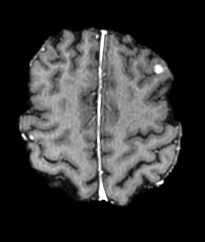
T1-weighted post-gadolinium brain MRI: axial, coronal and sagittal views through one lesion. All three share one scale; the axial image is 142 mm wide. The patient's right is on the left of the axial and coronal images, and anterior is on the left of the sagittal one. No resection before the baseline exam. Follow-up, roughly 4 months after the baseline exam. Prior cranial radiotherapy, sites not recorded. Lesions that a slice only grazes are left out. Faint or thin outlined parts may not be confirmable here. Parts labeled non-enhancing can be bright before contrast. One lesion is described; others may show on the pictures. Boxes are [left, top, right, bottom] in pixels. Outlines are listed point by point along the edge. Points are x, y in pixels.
Axial: 5 mm, box [29, 134, 34, 140].
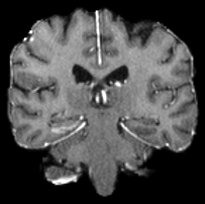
Coronal: 5 × 3 mm, outline 31,36 34,36 34,40 32,42 29,42 29,38.
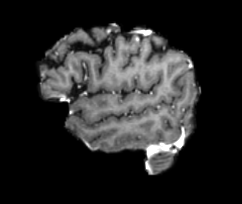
Sagittal: 4 mm, box [135, 36, 140, 42].
The images show an enhancing lesion in the right frontoparietal region. Overall size: 5 mm axially, 4 mm craniocaudally; volume 0.03 mL.